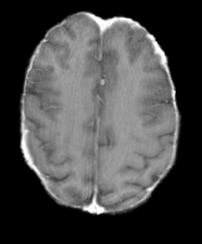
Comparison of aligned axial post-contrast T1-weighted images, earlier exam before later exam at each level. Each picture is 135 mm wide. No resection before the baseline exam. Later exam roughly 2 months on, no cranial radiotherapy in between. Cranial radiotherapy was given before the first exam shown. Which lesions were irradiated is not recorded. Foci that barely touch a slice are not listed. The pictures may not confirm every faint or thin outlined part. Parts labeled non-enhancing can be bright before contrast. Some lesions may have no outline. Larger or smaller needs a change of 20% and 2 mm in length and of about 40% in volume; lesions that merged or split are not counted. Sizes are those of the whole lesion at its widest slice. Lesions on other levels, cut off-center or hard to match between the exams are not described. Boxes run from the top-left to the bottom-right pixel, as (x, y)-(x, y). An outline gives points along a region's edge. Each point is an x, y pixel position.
Level 1, earlier: lesion over the right cerebral hemisphere, 126 mm, outline (39, 45) (40, 52) (35, 61) (33, 72) (27, 80) (27, 97) (24, 108) (26, 125) (28, 128) (27, 146) (33, 163) (43, 174) (44, 178) (47, 179) (49, 184) (48, 187) (60, 197) (62, 202) (49, 195) (39, 176) (28, 165) (28, 161) (24, 157) (21, 148) (24, 83) (34, 50).
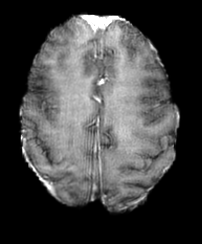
Level 1, later: the lesion over the right cerebral hemisphere has a volume of 4.6 mL, previously 17 mL, parts at box (22, 128)-(26, 134) and outline (23, 136) (26, 137) (25, 154) (34, 165) (34, 167) (39, 173) (39, 175) (42, 178) (52, 184) (56, 196) (60, 199) (60, 202) (51, 196) (44, 185) (39, 180) (39, 177) (36, 176) (36, 174) (33, 170) (29, 167) (28, 163) (25, 161) (25, 158) (24, 156) (25, 156) (23, 154).
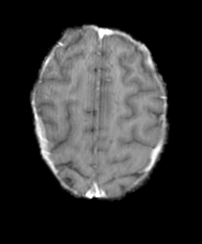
Level 2, earlier: lesion over the left cerebral hemisphere, 147 mm, outline (104, 29) (121, 31) (133, 41) (144, 45) (150, 53) (156, 71) (166, 84) (168, 93) (166, 94) (168, 98) (163, 144) (154, 157) (147, 177) (135, 185) (134, 182) (146, 171) (151, 160) (150, 154) (161, 136) (164, 117) (161, 97) (163, 95) (150, 69) (144, 63) (142, 51) (120, 35) (106, 36); lesion over the right cerebral hemisphere, 126 mm, parts at outline (32, 100) (35, 100) (37, 112) (40, 114) (40, 118) (45, 126) (45, 136) (49, 141) (47, 146) (50, 148) (49, 157) (52, 159) (55, 167) (58, 170) (57, 175) (60, 176) (66, 186) (69, 186) (69, 190) (60, 184) (57, 177) (54, 175) (47, 162) (42, 157) (42, 149) (40, 148) (40, 141) (38, 138) (37, 128) (34, 120) and outline (53, 47) (56, 48) (56, 51) (48, 64) (48, 66) (46, 67) (42, 77) (40, 76) (40, 69) (43, 68) (43, 64) (48, 57) (50, 50).
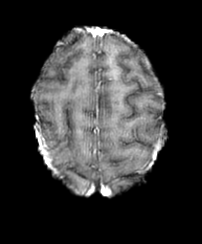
Level 2, later: the lesion over the left cerebral hemisphere has a volume of 2.4 mL, previously 28 mL, parts at outline (117, 33) (123, 33) (125, 34) (129, 39) (134, 42) (135, 44) (137, 44) (138, 47) (132, 47) (132, 45) (131, 44) (127, 43) (127, 42) (121, 37) (117, 37) (116, 36) and outline (143, 55) (148, 58) (152, 69) (159, 78) (158, 82) (160, 88) (163, 91) (165, 98) (164, 99) (156, 93) (156, 82) (152, 78) (151, 72) (144, 62); the lesion over the right cerebral hemisphere has a volume of 4.6 mL, previously 17 mL, outline (36, 124) (39, 124) (39, 127) (41, 128) (41, 140) (42, 141) (42, 140) (42, 137) (46, 140) (46, 150) (49, 153) (49, 157) (52, 159) (51, 164) (53, 167) (57, 169) (57, 171) (61, 175) (65, 176) (65, 179) (62, 180) (52, 174) (44, 162) (43, 156) (41, 155) (41, 151) (39, 150) (39, 141) (36, 137) (36, 132) (34, 129).
Findings: Lesions described: two.